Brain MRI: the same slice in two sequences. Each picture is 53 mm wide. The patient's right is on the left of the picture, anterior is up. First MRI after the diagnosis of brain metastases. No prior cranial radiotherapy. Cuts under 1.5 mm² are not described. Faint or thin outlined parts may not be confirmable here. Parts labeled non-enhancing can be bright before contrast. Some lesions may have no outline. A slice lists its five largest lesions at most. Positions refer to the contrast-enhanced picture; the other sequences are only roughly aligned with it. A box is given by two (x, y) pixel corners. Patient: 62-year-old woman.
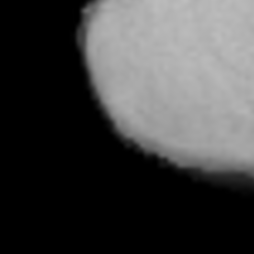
Pre-contrast T1-weighted image.
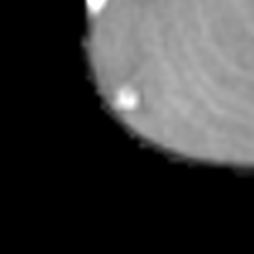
Post-contrast T1-weighted image.
There is a metastasis in the right cerebellar hemisphere, measuring 6 × 6 mm. Location in the picture: box (117, 86)-(141, 110).